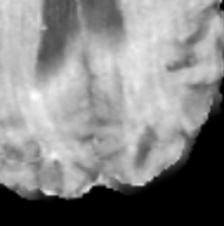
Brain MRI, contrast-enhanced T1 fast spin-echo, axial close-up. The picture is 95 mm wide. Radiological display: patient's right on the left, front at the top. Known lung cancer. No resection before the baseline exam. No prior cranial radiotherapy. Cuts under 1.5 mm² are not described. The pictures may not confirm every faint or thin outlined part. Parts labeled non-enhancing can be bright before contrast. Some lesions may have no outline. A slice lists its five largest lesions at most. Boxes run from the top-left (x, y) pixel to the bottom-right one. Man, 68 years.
- In the right parietal lobe there is a lesion, 8 × 4 mm. Its enhancement is faint at this level. In the picture: box (51, 140) to (66, 156).